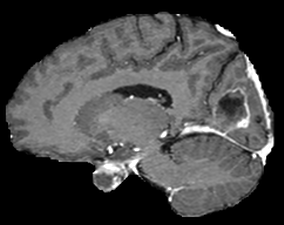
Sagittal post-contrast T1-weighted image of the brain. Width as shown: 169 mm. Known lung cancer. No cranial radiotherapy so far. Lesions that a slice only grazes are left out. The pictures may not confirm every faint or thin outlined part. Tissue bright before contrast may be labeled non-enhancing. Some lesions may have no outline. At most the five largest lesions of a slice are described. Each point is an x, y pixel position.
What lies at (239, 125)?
Enhancement along the surgical cavity, 27 × 25 mm in two parts, lies in the right parieto-occipital region.